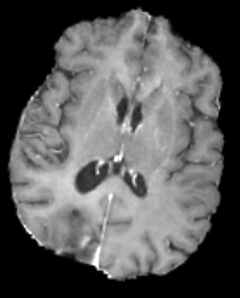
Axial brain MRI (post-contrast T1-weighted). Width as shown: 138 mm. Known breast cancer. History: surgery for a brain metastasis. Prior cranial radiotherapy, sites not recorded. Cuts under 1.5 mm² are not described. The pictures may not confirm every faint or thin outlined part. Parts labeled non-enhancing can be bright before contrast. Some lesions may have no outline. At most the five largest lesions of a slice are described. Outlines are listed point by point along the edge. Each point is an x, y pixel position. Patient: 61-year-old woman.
- Postoperative cavity in the right parieto-occipital region, 28 × 28 mm. Position: outline 81,220 85,220 86,224 83,226 83,235 79,241 78,247 84,249 88,246 90,239 97,241 97,253 91,263 91,267 89,264 83,264 68,253 63,252 57,255 52,249 49,249 63,243 66,228 73,222 80,222.
- Enhancing tissue at the cavity margin in the right parieto-occipital region measures 15 mm long and up to 6 mm thick. Its enhancement is faint at this level. Location in the picture: outline 84,224 89,225 90,233 93,239 90,241 88,247 79,249 78,243 82,235 82,226.